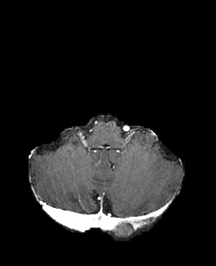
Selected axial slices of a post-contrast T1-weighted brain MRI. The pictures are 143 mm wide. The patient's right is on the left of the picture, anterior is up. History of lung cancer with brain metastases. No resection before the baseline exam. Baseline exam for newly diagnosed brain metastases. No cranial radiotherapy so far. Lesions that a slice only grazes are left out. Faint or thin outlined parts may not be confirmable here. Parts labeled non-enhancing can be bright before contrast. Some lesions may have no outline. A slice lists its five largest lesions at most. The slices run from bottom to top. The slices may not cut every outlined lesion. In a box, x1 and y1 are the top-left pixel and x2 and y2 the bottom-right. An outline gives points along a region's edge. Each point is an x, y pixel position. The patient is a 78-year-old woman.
Slice 1: No lesion marked on this slice.
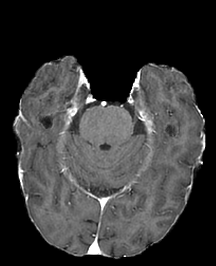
Slice 2: No metastasis is outlined at this level.
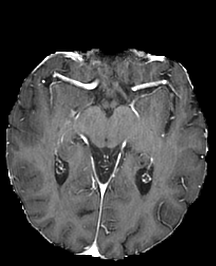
Slice 3: No lesion marked on this slice.
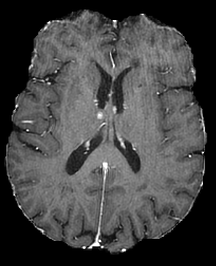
Slice 4: Metastasis near the midline, 6 × 5 mm.
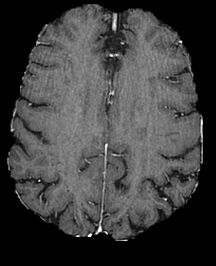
Slice 5: No metastasis recorded here.
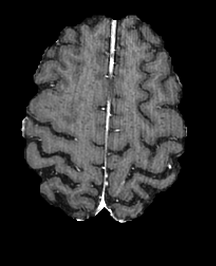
Slice 6: No lesion marked on this slice.
Findings: One metastasis of 6 × 5 mm (0.07 mL) lies near the midline.